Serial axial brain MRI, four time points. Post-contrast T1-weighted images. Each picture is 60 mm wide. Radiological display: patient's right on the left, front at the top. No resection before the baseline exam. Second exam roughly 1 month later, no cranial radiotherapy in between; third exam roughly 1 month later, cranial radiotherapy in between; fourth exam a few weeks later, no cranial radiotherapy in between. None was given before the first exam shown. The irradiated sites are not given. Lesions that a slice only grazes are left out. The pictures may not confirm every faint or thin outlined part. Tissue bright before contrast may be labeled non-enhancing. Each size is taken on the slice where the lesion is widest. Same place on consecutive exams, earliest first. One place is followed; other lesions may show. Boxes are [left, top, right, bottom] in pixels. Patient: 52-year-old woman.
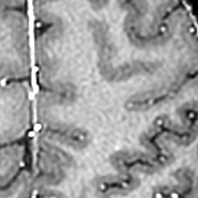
First exam: 2 mm, 0.004 mL, box [114, 145, 120, 150].
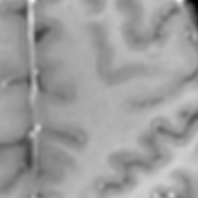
Second exam: no lesion outlined at this place.
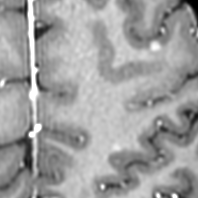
Third exam: 4 mm, 0.01 mL, faint, box [111, 143, 122, 150].
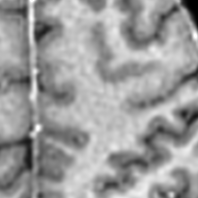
Fourth exam: 4 mm, 0.01 mL, faint, box [108, 143, 119, 152].
- Target: a metastasis in the left frontoparietal region.
- On the second exam, it is no longer outlined (previously 2 mm).
- On the third exam, it has an outline again (4 mm).
- On the fourth exam, it measures 4 mm against 4 mm before (volume 0.01 to 0.01 mL).